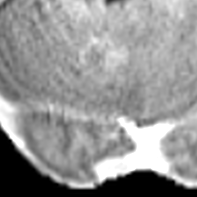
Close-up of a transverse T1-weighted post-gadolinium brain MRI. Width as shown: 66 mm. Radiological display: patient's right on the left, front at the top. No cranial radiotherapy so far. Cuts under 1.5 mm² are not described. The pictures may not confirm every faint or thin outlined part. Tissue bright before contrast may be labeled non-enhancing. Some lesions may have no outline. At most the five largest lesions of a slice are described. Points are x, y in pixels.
- In the right cerebellar hemisphere there is a faint lesion, 19 × 15 mm. In the picture: (102, 56).